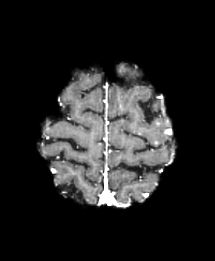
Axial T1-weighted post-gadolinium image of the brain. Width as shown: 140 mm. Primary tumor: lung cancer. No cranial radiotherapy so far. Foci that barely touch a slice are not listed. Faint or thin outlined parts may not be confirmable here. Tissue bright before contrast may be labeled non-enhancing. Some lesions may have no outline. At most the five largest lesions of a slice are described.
{"lesions on this slice": 5, "lesion 1": "enhancing metastasis in the right frontal lobe, 2 mm", "lesion 2": "enhancing nodule near the midline, 2 mm", "lesion 3": "enhancing lesion in the left frontal lobe, 3 mm", "lesion 4": "enhancing metastasis in the left frontoparietal region, 3 mm", "lesion 5": "metastasis in the left frontal lobe, 3 mm"}